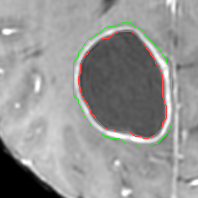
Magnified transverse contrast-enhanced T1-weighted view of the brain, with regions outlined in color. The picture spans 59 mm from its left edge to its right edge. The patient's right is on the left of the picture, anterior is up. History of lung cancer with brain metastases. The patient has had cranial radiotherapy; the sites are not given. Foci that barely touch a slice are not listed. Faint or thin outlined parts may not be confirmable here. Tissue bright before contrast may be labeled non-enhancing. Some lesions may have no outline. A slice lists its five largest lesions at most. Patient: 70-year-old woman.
Green: tumor; red: non-enhancing core.
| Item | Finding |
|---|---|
| Lesion 1 | largely non-enhancing metastasis in the right parieto-occipital region, 38 × 30 mm, rim-enhancing |